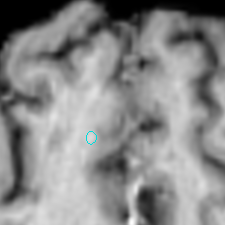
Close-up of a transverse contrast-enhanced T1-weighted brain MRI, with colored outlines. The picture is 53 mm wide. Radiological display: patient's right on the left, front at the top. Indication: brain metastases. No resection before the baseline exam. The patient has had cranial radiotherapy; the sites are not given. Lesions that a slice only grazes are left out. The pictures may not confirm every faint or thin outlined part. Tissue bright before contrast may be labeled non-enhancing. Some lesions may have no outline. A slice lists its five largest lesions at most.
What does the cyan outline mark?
A faint lesion in the right frontal lobe measures 3 mm.